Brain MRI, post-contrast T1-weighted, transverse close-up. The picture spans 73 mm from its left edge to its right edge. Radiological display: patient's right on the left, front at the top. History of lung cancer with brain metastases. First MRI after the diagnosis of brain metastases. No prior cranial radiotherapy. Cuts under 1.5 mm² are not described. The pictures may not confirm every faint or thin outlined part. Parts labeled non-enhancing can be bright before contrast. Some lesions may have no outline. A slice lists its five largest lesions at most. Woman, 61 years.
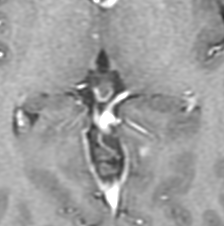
There is an enhancing lesion near the tentorium on the left, measuring 4 mm.